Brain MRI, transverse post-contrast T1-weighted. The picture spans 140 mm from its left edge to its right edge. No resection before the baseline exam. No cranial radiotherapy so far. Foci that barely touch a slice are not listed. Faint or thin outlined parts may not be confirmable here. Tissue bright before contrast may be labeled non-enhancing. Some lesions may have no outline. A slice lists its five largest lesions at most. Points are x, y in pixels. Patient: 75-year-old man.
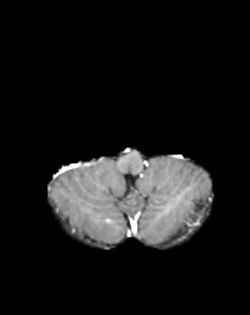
There is a metastasis in the right cerebellar hemisphere, measuring 4 mm. Location in the picture: (107, 220).